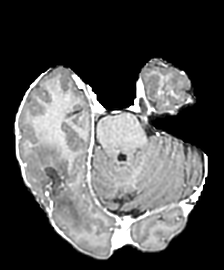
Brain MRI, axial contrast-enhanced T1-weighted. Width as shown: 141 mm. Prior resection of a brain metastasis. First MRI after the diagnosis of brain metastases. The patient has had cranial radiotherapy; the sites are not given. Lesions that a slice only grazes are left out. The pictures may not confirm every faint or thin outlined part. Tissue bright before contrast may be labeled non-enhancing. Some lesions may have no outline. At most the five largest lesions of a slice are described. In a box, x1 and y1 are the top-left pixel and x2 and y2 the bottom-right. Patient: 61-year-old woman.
There is a surgical cavity in the right temporal lobe, 17 × 10 mm on this slice. Position: box x1=45 y1=168 x2=63 y2=194. Enhancing tissue at the cavity margin, 3 mm, lies in the right temporal lobe. Location in the picture: box x1=49 y1=187 x2=52 y2=191. In the right temporal lobe there is enhancing tissue at the cavity margin, 12 × 5 mm in three parts. Position: parts at box x1=58 y1=174 x2=61 y2=176 and box x1=59 y1=183 x2=64 y2=188 and box x1=64 y1=187 x2=68 y2=191.